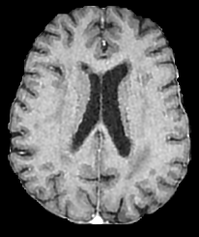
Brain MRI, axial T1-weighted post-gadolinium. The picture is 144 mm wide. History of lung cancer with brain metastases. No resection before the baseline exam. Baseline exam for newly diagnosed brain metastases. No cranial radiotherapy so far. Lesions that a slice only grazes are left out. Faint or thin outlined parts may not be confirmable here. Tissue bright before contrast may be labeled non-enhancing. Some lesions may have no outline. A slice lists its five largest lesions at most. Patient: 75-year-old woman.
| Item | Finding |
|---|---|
| Lesion 1 | enhancing metastasis in the left parieto-occipital region, 7 × 5 mm |